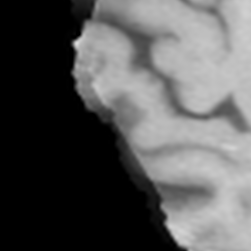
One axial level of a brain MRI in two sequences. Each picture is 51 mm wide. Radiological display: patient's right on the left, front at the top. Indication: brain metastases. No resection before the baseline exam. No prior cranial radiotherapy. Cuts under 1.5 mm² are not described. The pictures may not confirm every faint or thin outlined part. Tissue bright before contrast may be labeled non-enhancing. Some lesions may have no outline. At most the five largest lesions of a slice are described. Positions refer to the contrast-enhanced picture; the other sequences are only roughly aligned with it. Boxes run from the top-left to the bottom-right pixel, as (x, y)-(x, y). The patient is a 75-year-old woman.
Unenhanced T1-weighted image.
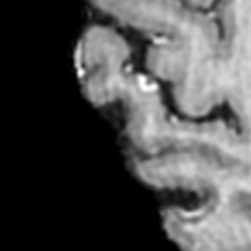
T1-weighted post-gadolinium image.
- An enhancing metastasis in the right frontoparietal region measures 6 × 3 mm. Position: box (136, 74)-(160, 92).